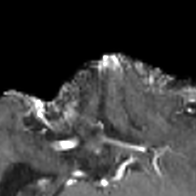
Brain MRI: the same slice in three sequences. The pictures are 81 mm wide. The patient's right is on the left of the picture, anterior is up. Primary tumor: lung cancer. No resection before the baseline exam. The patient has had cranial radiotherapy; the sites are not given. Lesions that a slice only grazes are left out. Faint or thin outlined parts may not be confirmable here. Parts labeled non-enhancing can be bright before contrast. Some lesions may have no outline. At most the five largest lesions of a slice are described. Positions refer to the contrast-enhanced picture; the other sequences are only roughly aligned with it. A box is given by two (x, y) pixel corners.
Contrast-enhanced T1-weighted image.
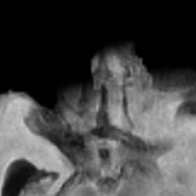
FLAIR image.
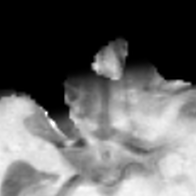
Unenhanced T1-weighted image.
{"lesion 1": "sheet-like enhancing lesion over the left frontal region, 8 × 5 mm; box (103, 56)-(122, 72)"}